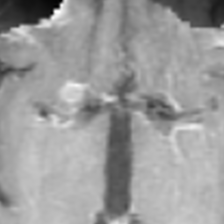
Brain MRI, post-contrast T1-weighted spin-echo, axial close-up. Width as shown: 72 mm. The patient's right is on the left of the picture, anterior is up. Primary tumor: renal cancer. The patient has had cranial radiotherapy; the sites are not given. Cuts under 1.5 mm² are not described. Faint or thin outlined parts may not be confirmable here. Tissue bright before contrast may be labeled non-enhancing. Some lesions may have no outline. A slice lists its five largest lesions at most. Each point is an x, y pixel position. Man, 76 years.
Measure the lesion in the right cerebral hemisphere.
About 9 × 8 mm.
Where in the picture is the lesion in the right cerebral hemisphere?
(73, 94).